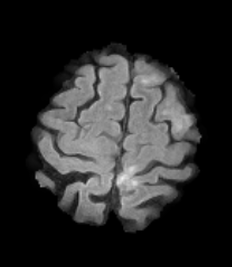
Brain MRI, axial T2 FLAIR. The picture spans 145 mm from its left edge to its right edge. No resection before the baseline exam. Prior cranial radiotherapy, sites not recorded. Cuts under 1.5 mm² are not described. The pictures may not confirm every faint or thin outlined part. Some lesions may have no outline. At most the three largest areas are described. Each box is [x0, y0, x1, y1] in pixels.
Findings: An area of bright signal 14 × 13 mm across, edema or treatment change, touches no outlined lesion on this slice. Extent of the bright signal: box [116, 167, 138, 187]. Edema of 6 × 4 mm is seen at this level, with no outlined lesion in it. Extent of the bright signal: box [141, 78, 148, 85]. Edema of 5 mm surrounds a 2 mm lesion in the left frontal lobe. Extent of the bright signal: box [186, 118, 190, 125].
Impression: Perilesional edema or treatment change.